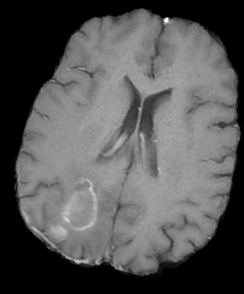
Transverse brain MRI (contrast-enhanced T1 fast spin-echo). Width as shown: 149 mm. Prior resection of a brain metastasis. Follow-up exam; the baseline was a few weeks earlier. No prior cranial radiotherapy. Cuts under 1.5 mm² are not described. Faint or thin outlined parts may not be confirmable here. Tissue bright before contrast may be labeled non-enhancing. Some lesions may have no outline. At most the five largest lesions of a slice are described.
- Postoperative cavity in the right parietal lobe, 32 × 21 mm.